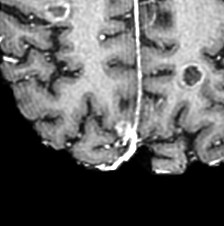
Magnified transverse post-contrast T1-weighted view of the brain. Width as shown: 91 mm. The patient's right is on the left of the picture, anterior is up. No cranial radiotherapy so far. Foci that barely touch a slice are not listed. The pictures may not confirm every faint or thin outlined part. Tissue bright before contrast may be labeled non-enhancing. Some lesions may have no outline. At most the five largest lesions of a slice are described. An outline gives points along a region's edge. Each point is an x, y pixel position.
In the right frontoparietal region there is a metastatic lesion, 12 × 11 mm in the part shown. Its center does not enhance. Position: outline 53,0 68,0 71,6 69,18 60,24 52,24 43,13 43,5. An enhancing metastasis in the right parieto-occipital region measures 7 × 6 mm. Location in the picture: outline 122,120 126,125 130,123 131,133 129,135 119,136 113,128. A poorly enhancing lesion in the left parietal lobe measures 12 × 12 mm. Location in the picture: outline 187,62 197,62 206,70 205,82 195,90 183,87 178,81 178,69.